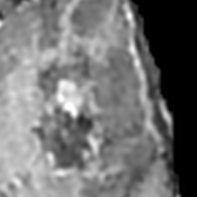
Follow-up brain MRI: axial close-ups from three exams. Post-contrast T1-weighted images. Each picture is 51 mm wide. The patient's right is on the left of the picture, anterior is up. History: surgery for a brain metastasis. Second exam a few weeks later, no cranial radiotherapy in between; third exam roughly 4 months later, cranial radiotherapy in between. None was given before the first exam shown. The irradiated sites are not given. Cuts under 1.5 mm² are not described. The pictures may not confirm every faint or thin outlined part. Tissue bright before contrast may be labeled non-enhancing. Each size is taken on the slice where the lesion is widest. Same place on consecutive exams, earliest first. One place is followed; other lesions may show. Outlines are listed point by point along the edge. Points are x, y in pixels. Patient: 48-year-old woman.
First exam: 6 × 2 mm, 0.01 mL, outline 87,133 91,133 97,141 100,147 99,152 93,150 91,143 86,139.
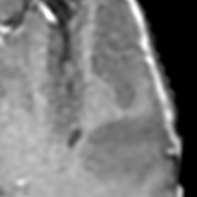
Second exam: no lesion outlined at this place.
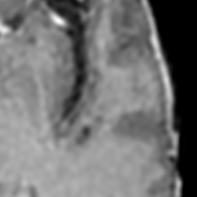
Third exam: no lesion outlined at this place.
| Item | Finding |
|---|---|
| Lesion | enhancement along the surgical cavity in the left temporal lobe |
| Second exam | is not outlined any more (6 mm before) |
| Third exam | still has no outline |